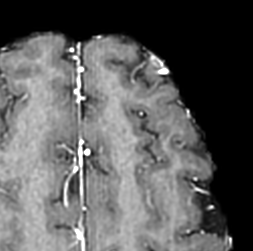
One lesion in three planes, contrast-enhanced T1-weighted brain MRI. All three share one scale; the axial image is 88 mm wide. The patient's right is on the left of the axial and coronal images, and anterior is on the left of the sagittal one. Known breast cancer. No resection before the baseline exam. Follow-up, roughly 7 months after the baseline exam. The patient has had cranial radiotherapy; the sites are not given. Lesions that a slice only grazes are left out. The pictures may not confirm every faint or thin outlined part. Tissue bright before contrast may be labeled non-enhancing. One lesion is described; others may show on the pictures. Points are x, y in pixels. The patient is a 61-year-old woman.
Axial: 6 × 4 mm, (155, 61).
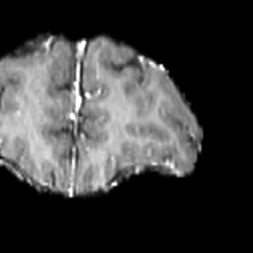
Coronal: 8 × 3 mm in two parts, parts at (147, 61) and (159, 66).
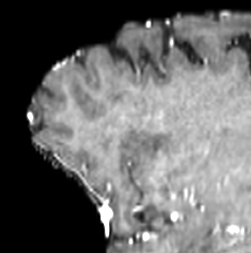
Sagittal: 6 × 3 mm, (57, 66).
Findings: There is an enhancing nodule at the surface of the left frontal lobe. It measures 6 × 4 mm in the axial plane and 4 mm in total height, with a volume of 0.04 mL.